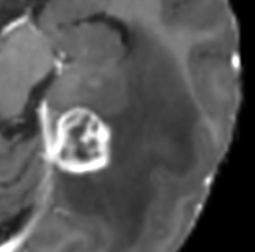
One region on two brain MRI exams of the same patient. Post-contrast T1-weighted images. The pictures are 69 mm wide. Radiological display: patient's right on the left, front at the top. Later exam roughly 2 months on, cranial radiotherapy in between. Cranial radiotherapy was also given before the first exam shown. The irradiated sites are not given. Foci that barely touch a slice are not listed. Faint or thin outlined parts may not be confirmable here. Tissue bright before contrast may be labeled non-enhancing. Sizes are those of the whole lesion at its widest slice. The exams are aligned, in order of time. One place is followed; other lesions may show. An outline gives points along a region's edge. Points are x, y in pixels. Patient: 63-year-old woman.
First exam: 20 × 18 mm, 2.7 mL, outline (70, 108) (89, 108) (113, 129) (110, 168) (70, 173) (51, 159) (59, 119).
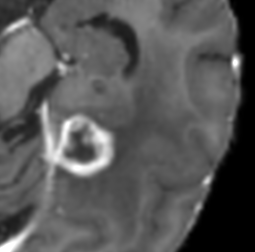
Second exam: 18 × 17 mm, 1.9 mL, outline (80, 112) (115, 139) (114, 163) (94, 177) (67, 174) (55, 161) (60, 126).
The images follow a metastasis near the tentorium on the left. On the second exam, it measures 18 mm against 20 mm before (volume 2.7 to 1.9 mL).